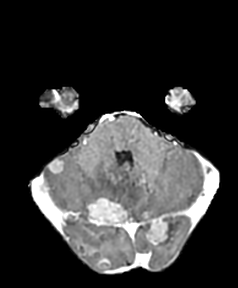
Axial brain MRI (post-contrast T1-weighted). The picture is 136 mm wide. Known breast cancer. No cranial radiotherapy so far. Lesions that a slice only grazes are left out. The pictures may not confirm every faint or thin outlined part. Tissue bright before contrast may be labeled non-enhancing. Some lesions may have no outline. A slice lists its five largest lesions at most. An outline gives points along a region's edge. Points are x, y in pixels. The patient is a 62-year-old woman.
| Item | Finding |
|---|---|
| Lesion 1 | metastasis in the right posterior fossa, 10 × 9 mm; outline 56,159 64,161 64,171 61,174 53,174 49,170 49,164 |
| Lesion 2 | enhancing lesion near the tentorium on the right, 12 × 8 mm, non-enhancing center; outline 80,243 85,243 90,247 95,247 97,252 93,256 88,256 87,254 81,256 77,250 77,246 |
| Lesion 3 | metastasis in the right cerebellar hemisphere, 25 × 18 mm; outline 100,196 125,207 130,213 124,226 98,227 89,222 85,205 |
| Lesion 4 | enhancing lesion in the right occipital region, 8 × 7 mm, rim-enhancing; outline 103,258 107,258 110,261 111,263 110,268 105,267 99,268 98,267 98,262 |
| Lesion 5 | enhancing metastasis near the tentorium on the left, 21 × 15 mm; outline 145,211 149,211 154,217 164,218 168,223 168,238 158,246 153,246 146,240 146,231 149,227 143,222 |